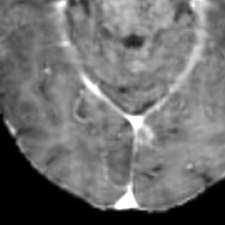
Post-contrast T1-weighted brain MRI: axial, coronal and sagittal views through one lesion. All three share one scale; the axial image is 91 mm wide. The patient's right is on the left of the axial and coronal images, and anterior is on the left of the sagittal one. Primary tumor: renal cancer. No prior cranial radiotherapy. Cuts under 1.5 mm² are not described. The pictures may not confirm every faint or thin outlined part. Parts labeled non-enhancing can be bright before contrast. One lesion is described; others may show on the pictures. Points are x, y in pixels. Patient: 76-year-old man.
Axial: 11 × 9 mm, (145, 136).
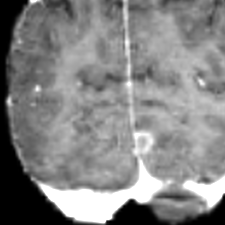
Coronal: 10 × 9 mm, (144, 139).
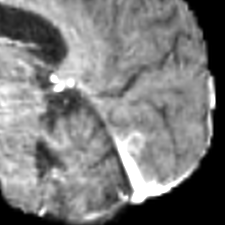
Sagittal: 10 × 9 mm, (134, 141).
The images show an enhancing lesion near the tentorium on the left. Overall size: 11 × 9 mm axially, 8 mm craniocaudally; volume 0.35 mL. The part labeled non-enhancing makes up 10% of its volume.